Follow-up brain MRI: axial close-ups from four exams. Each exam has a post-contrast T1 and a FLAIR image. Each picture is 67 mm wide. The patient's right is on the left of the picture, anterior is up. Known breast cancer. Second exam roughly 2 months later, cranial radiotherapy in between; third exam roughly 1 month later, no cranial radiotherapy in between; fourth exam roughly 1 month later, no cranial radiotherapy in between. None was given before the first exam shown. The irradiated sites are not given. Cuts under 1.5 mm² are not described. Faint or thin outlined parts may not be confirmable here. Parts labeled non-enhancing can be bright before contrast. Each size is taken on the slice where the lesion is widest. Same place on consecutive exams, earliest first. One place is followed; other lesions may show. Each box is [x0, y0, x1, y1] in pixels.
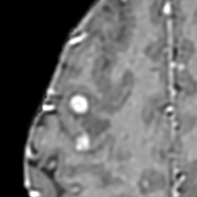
First exam: 7 × 7 mm, 0.15 mL, box [69, 94, 88, 113].
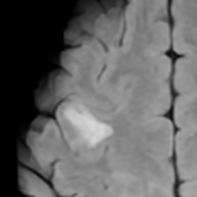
First exam, FLAIR: edema 18 × 10 mm at this level.
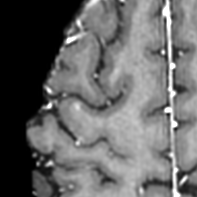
Second exam: 4 mm, 0.02 mL, box [74, 101, 81, 111].
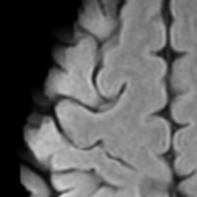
Second exam, FLAIR image.
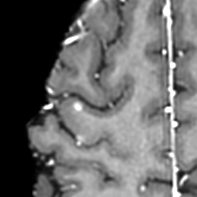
Third exam: 4 mm, 0.03 mL, box [74, 102, 84, 111].
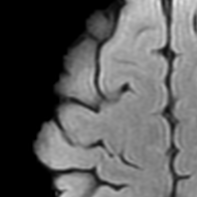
Third exam, FLAIR: no edema outlined at this level.
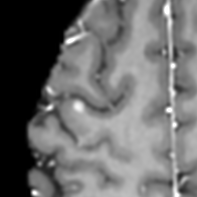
Fourth exam: 5 × 4 mm, 0.05 mL, box [72, 101, 84, 115].
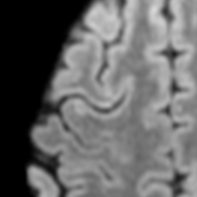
Fourth exam, FLAIR: no edema outlined at this level.
{"lesion": "metastasis in the right frontal lobe", "second exam": "has shrunk from 7 to 4 mm (volume 0.15 to 0.02 mL)", "third exam": "measures 4 mm against 4 mm before (volume 0.02 to 0.03 mL)", "fourth exam": "measures 5 mm against 4 mm before (volume 0.03 to 0.05 mL)"}